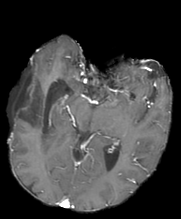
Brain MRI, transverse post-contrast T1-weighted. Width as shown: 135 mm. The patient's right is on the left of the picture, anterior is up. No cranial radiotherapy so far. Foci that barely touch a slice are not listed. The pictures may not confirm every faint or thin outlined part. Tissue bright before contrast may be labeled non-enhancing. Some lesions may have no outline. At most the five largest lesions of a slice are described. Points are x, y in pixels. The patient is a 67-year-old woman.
A resection cavity of 36 × 18 mm lies in the right temporal lobe. Position: (30, 115).